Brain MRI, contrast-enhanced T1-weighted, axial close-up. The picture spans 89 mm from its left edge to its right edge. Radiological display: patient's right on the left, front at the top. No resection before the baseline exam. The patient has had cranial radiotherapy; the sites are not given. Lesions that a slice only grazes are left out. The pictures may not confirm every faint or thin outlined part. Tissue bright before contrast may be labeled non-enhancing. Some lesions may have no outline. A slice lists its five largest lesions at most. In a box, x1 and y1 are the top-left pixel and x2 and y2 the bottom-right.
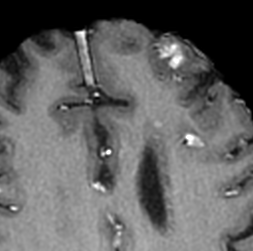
{"lesion 1": "poorly enhancing lesion in the left fronto-insular region, 3 mm; box x1=154 y1=120 x2=162 y2=128", "lesion 2": "metastasis in the left frontal lobe, 10 × 8 mm; box x1=160 y1=42 x2=184 y2=70", "lesion 3": "enhancing lesion in the left frontal lobe, 9 × 5 mm; box x1=184 y1=133 x2=206 y2=150"}